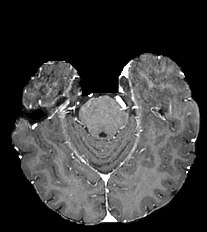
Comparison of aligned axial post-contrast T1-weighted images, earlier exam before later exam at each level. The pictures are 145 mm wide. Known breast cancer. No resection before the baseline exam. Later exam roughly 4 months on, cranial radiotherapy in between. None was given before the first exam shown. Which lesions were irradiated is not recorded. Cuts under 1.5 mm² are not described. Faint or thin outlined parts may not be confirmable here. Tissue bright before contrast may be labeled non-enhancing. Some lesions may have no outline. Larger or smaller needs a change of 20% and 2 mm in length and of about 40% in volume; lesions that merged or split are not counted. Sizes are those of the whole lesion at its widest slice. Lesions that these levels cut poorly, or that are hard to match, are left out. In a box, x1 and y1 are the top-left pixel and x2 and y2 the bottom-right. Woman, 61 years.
Level 1, earlier: lesion in the right temporal lobe, 2 mm, box x1=54 y1=83 x2=57 y2=85.
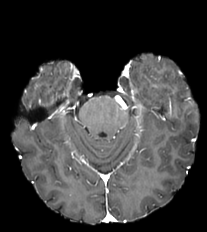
Level 1, later: the lesion in the right temporal lobe has no outline now; it measured 2 mm.
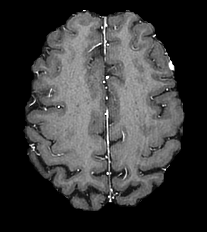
Level 2, earlier: lesion over the left frontal region, 13 mm.
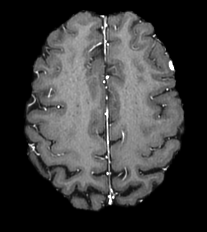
Level 2, later: the lesion over the left frontal region measures 10 mm against 13 mm before (volume 0.12 to 0.12 mL).
Findings: Among the lesions described: one no longer outlined.